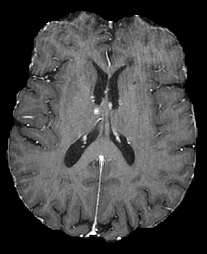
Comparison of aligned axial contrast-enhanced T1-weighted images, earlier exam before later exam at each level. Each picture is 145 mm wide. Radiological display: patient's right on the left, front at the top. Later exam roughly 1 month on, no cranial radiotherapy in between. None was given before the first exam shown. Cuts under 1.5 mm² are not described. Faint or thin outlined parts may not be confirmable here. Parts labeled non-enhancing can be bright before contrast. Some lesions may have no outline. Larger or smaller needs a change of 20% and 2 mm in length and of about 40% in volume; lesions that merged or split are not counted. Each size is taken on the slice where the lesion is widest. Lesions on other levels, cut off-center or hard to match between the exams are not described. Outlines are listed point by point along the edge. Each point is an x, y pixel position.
Level 1, earlier: lesion near the midline, 6 mm, outline (95, 107) (99, 108) (98, 115) (94, 115) (93, 111).
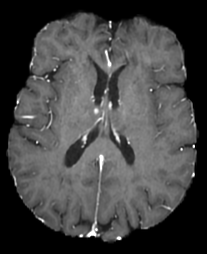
Level 1, later: the lesion near the midline measures about the same, 6 mm, outline (94, 107) (99, 107) (98, 115) (94, 115) (93, 112).
Outlined metastases on the whole exam: one earlier, one now. Their total volume went from 0.07 to 0.07 mL. Among the lesions described: one stable.